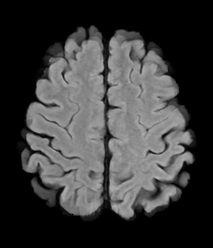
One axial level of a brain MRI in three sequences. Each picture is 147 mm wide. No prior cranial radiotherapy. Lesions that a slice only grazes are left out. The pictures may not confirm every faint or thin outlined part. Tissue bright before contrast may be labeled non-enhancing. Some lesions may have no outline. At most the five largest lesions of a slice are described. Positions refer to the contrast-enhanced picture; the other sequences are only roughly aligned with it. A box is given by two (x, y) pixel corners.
T2 FLAIR image.
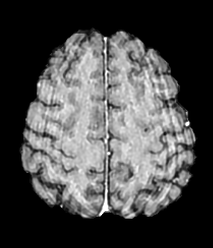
Contrast-enhanced T1-weighted image.
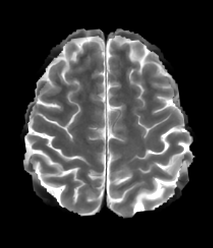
T2-weighted image.
{"lesion 1": "metastatic lesion at the surface of the right frontal region, 4 mm, no edema outlined; box (38, 82)-(41, 88)"}